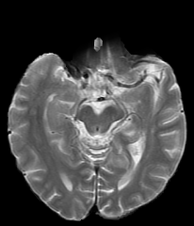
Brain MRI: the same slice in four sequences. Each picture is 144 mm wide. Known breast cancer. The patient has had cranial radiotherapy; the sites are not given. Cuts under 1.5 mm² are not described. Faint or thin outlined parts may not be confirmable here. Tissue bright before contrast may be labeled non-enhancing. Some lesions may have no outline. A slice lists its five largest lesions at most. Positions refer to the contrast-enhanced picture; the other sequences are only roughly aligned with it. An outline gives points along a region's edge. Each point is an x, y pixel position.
T2-weighted image.
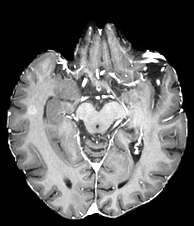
Contrast-enhanced T1-weighted image.
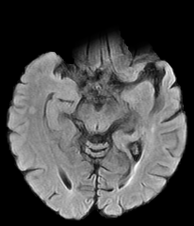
FLAIR image.
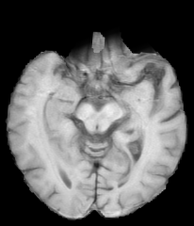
Pre-contrast T1-weighted image.
There is a faint lesion in the right temporal lobe, measuring 8 × 7 mm. Position: outline (31, 105) (34, 105) (37, 109) (35, 115) (30, 115) (28, 112) (28, 108).